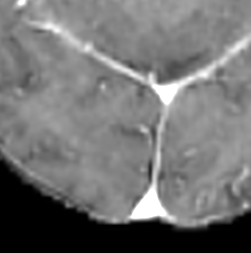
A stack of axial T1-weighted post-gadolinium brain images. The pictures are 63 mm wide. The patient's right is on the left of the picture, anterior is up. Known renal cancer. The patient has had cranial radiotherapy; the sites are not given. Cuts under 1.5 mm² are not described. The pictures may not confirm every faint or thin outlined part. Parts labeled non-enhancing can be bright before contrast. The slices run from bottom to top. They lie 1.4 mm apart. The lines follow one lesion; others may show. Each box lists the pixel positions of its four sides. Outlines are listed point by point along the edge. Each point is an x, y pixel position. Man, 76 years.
Slice 1: the lesion has no outline here.
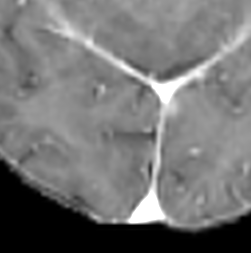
Slice 2: 4 mm, box left=168, top=99, right=177, bottom=113.
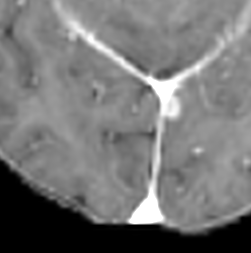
Slice 3: 6 × 6 mm, outline (165, 95) (181, 97) (179, 117) (159, 115).
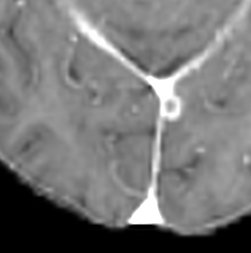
Slice 4: 8 × 8 mm, outline (172, 93) (185, 100) (185, 112) (179, 121) (164, 122) (160, 120) (160, 98).
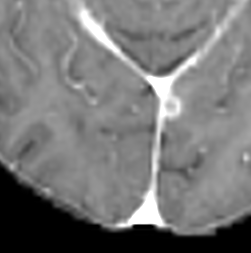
Slice 5: 7 × 6 mm, outline (165, 96) (184, 99) (185, 112) (169, 120) (162, 116) (160, 100).
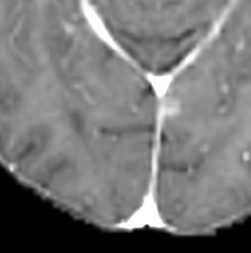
Slice 6: 6 × 6 mm, outline (164, 95) (180, 98) (179, 117) (159, 115).
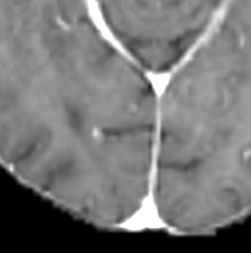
Slice 7: 4 mm, faint, box left=163, top=99, right=177, bottom=113.
There is an enhancing lesion near the midline. It measures 8 × 8 mm in the axial plane and 8 mm in total height, with a volume of 0.18 mL.